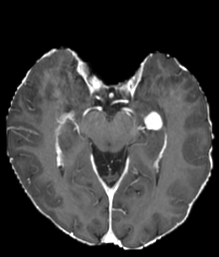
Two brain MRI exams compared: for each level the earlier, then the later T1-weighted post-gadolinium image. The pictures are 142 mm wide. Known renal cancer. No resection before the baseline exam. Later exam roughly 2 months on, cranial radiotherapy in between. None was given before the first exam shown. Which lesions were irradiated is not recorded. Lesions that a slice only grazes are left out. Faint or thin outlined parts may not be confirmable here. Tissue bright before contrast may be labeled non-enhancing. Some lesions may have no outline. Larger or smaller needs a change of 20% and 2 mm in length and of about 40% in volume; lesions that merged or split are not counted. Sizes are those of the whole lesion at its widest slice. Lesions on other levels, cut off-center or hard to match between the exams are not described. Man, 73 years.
Level 1, earlier: lesion in the left cerebral hemisphere, 17 mm.
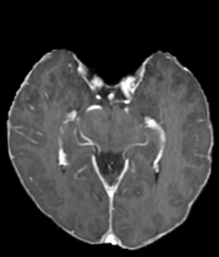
Level 1, later: the lesion in the left cerebral hemisphere is smaller: 11 mm, previously 17 mm (volume 1.1 to 0.16 mL).
{"changes": "one smaller"}